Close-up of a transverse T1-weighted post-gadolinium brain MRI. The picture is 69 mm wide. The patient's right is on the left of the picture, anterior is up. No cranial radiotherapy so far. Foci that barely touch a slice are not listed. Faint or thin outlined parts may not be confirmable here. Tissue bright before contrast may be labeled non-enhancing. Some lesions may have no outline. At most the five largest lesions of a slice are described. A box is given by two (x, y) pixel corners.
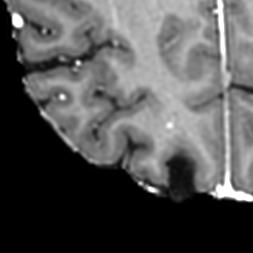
There is an enhancing nodule in the right parietal lobe, measuring 3 mm. Position: box (164, 123)-(174, 130).